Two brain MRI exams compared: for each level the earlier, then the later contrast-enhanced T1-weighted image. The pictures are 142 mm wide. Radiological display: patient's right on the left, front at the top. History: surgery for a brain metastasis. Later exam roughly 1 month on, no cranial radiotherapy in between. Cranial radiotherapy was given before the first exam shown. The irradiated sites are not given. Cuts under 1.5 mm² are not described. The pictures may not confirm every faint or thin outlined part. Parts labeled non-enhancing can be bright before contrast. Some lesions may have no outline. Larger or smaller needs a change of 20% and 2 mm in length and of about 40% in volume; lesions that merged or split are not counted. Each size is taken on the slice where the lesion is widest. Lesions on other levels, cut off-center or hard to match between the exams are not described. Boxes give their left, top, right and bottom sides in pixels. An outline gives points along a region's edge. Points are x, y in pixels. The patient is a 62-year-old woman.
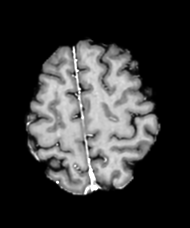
Level 1, earlier: lesion in the left parietal lobe, 6 mm, outline (114, 178) (118, 178) (116, 183) (113, 184).
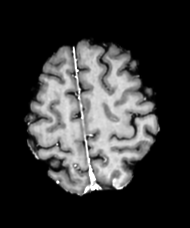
Level 1, later: the lesion in the left parietal lobe measures about the same, 7 mm, outline (114, 177) (117, 180) (113, 185).
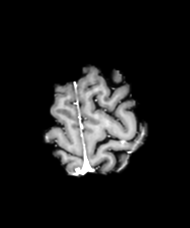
Level 2, earlier: lesion in the left frontoparietal region, 6 mm, box left=121, top=140, right=126, bottom=144.
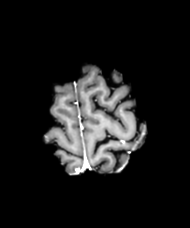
Level 2, later: the lesion in the left frontoparietal region measures 5 mm, previously 6 mm (volume 0.04 to 0.03 mL), box left=120, top=140, right=125, bottom=144.
Findings: Among the lesions described: one stable.